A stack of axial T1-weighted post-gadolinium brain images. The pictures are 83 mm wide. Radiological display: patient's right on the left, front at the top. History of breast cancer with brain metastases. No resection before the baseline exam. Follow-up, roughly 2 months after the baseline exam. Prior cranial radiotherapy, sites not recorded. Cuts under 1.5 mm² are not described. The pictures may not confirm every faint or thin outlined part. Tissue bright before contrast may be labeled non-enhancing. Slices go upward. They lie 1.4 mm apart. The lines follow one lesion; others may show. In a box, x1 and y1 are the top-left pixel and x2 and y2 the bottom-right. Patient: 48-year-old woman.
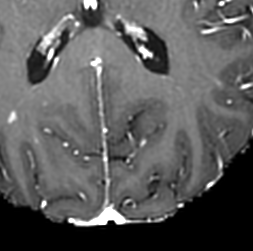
Slice 1: the lesion has no outline here.
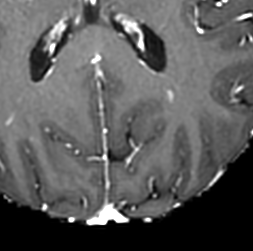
Slice 2: 5 mm, box x1=166 y1=89 x2=174 y2=103.
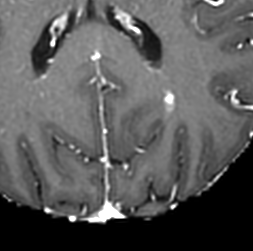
Slice 3: 8 × 4 mm, box x1=164 y1=89 x2=176 y2=113.
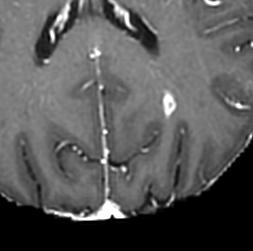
Slice 4: 9 × 5 mm, box x1=163 y1=90 x2=176 y2=118.
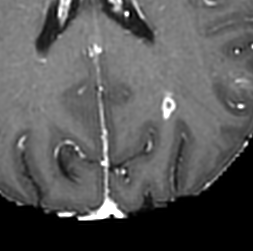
Slice 5: 9 × 5 mm, box x1=161 y1=91 x2=176 y2=118.
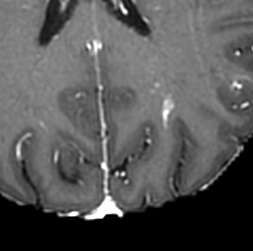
Slice 6: 9 × 5 mm, box x1=163 y1=97 x2=176 y2=125.
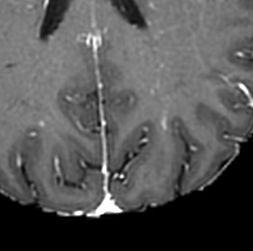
Slice 7: 3 mm, box x1=161 y1=121 x2=165 y2=130.
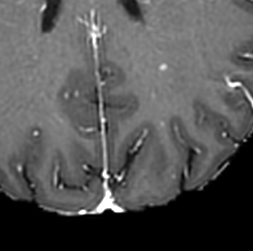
Slice 8: the lesion has no outline here.
The images show an enhancing metastasis in the left parietal lobe. Overall size: 9 × 5 mm axially, 9 mm craniocaudally; volume 0.17 mL.